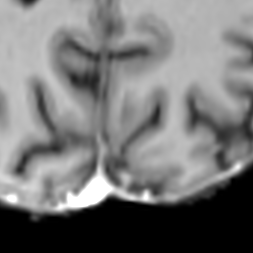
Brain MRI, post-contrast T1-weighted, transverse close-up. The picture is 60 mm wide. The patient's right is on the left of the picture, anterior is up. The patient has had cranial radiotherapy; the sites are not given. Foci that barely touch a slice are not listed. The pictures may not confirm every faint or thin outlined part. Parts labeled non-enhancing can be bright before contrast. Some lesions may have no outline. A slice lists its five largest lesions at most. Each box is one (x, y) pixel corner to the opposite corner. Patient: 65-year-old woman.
- A lesion, 4 mm, lies in the paramedian parieto-occipital region. Its enhancement is faint at this level. Location in the picture: box (118, 169) to (133, 185).